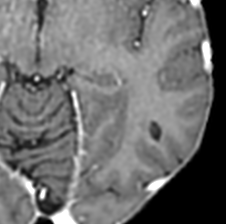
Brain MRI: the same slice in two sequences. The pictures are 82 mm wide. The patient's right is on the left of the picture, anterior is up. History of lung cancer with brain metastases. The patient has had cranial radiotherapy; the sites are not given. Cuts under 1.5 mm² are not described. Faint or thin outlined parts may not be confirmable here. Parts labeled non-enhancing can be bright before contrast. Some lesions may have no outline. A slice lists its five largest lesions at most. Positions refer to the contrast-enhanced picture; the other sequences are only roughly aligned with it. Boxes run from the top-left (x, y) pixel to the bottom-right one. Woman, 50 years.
Post-contrast T1-weighted image.
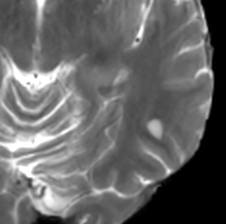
T2-weighted image.
There is a surgical cavity in the left temporal lobe, 9 × 6 mm on this slice. Position: box (146, 120) to (164, 144).